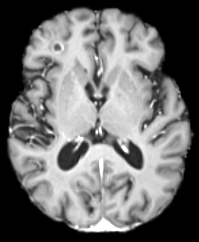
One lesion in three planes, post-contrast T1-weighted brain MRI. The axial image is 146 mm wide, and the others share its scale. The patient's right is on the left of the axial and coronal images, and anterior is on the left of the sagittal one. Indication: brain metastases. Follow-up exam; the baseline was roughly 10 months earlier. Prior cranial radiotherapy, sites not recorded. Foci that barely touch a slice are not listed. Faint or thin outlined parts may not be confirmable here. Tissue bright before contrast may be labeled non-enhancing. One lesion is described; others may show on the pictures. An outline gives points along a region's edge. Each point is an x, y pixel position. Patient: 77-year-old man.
Axial: 11 × 10 mm, faint, outline (54, 41) (60, 41) (64, 45) (64, 51) (60, 54) (55, 54) (51, 51) (51, 45).
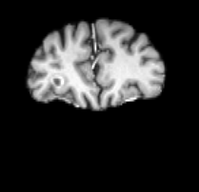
Coronal: 11 × 10 mm, faint, outline (55, 75) (61, 75) (62, 78) (64, 79) (64, 85) (62, 86) (61, 89) (56, 89) (51, 84) (51, 79).
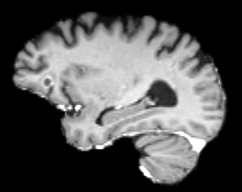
Sagittal: 11 × 10 mm, faint, outline (46, 75) (50, 75) (52, 77) (52, 79) (54, 81) (54, 85) (53, 85) (50, 89) (47, 89) (45, 90) (44, 88) (42, 87) (41, 81).
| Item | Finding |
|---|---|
| Lesion | metastasis in the right frontal lobe |
| Size | 11 × 10 mm axial, 11 mm high, 0.45 mL |
| Non-enhancing core | 22% |